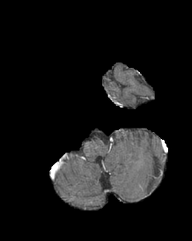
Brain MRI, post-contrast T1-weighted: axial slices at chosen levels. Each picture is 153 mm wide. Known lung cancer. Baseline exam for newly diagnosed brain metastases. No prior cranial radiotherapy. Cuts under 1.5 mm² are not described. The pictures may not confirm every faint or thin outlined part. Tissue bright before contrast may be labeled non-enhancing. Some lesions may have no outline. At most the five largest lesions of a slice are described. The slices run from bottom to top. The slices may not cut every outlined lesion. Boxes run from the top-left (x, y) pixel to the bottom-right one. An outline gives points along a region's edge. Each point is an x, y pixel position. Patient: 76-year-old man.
Slice 1: No metastasis is outlined at this level.
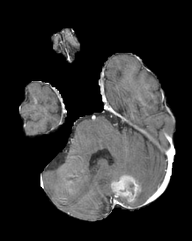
Slice 2: Metastasis in the left cerebellar hemisphere, 26 × 24 mm.
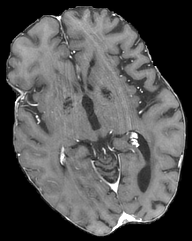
Slice 3: No lesion marked on this slice.
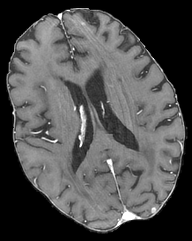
Slice 4: Enhancing lesion in the left occipital lobe, 6 × 5 mm.
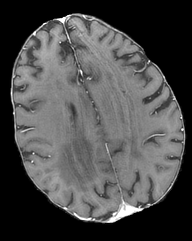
Slice 5: No metastasis recorded here.
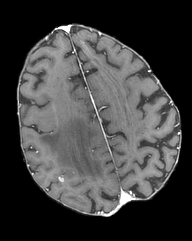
Slice 6: Enhancing nodule in the right parietal lobe, 6 × 5 mm.
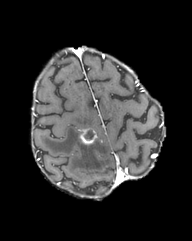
Slice 7: Metastasis in the right frontoparietal region, 15 × 13 mm.
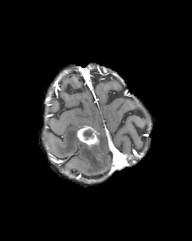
Slice 8: Metastasis in the right frontoparietal region, 20 × 16 mm.
The exam shows four outlined metastases, 7.8 mL in all. The largest by volume, 26 × 24 mm, is in the left cerebellar hemisphere. Three lie above the tentorium and one below it.